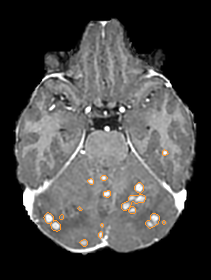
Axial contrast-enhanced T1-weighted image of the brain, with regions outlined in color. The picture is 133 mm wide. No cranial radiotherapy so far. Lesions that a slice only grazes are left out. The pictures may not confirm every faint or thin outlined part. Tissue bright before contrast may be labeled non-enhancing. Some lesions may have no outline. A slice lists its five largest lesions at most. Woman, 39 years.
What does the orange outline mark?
An enhancing lesion, 13 × 6 mm, lies in the right cerebellar hemisphere. An enhancing lesion in the right cerebellar hemisphere measures 5 mm. There is an enhancing nodule in the cerebellum near the midline, measuring 5 mm. In the left cerebellar hemisphere there is an enhancing mass, 20 × 10 mm in three parts. An enhancing lesion, 10 × 7 mm, lies in the left posterior fossa.